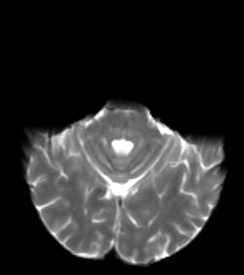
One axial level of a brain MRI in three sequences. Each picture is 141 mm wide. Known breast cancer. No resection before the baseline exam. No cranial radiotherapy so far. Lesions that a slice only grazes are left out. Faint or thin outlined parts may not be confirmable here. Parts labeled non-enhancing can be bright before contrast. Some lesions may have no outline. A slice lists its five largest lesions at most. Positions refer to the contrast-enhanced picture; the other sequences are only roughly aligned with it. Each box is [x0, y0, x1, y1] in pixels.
T2-weighted image.
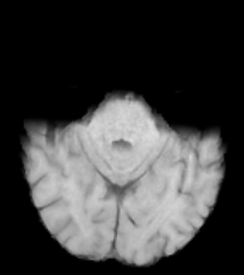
Unenhanced T1-weighted image.
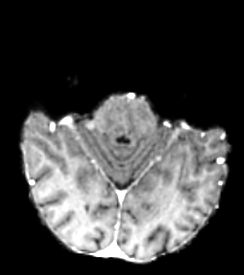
Post-contrast T1-weighted image.
- There is an enhancing metastasis in the right cerebellar hemisphere, measuring 5 × 5 mm. Location in the picture: box [86, 122, 94, 130].